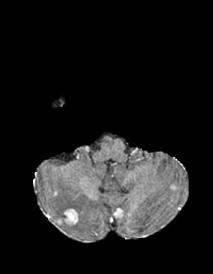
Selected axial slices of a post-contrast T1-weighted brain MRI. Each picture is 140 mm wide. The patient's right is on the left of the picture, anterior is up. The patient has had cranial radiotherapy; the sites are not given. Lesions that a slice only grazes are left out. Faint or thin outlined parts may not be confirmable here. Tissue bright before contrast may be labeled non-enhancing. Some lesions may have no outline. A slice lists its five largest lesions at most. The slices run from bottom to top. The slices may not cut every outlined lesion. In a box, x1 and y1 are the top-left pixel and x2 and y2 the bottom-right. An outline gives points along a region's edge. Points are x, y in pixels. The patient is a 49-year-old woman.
Slice 1: Metastasis in the right cerebellar hemisphere, 3 mm; enhancing lesion in the right cerebellar hemisphere, 15 × 12 mm in two parts; enhancing nodule in the cerebellum near the midline, 8 × 7 mm; enhancing lesion in the left cerebellar hemisphere, 5 × 4 mm.
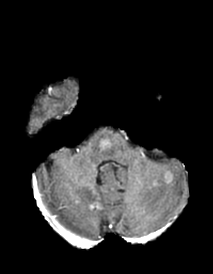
Slice 2: Enhancing metastasis in the right cerebellar hemisphere, 2 mm; metastasis in the right cerebellar hemisphere, 9 × 8 mm; enhancing metastasis in the brainstem, 7 × 6 mm; lesion in the left cerebellar hemisphere, 4 mm, box x1=154 y1=181 x2=158 y2=186; enhancing nodule in the left cerebellar hemisphere, 8 × 7 mm.
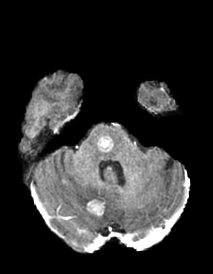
Slice 3: Enhancing lesion in the right cerebellar hemisphere, 13 × 11 mm; metastasis in the brainstem, 12 × 12 mm; metastasis in the left cerebellar hemisphere, 2 mm.
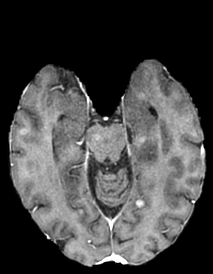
Slice 4: Metastasis in the right temporal lobe, 5 × 5 mm; enhancing lesion in the right temporo-occipital region, 3 mm; metastasis near the midline, 4 mm; enhancing lesion in the left temporo-occipital region, 6 × 5 mm; enhancing nodule in the left temporal lobe, 3 mm.
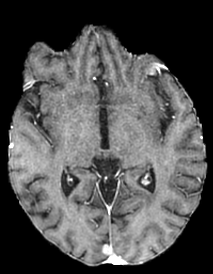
Slice 5: Enhancing lesion in the paramedian occipital region, 8 × 7 mm.
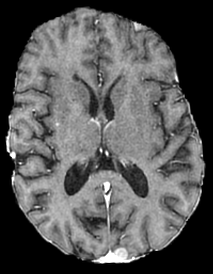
Slice 6: Enhancing metastasis in the right subinsular region, 3 mm; enhancing lesion in the left occipital lobe, 10 × 9 mm; metastasis in the left parieto-occipital region, 2 mm.
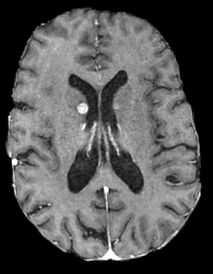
Slice 7: Enhancing lesion in the right deep gray matter, 9 × 8 mm; enhancing metastasis in the left deep gray matter, 4 mm.
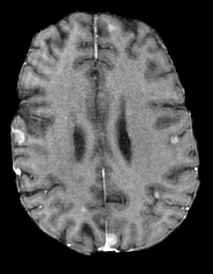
Slice 8: Enhancement along the surgical cavity over the right frontoparietal region, 9 × 4 mm; metastasis in the right parietal lobe, 4 mm; metastasis in the paramedian parieto-occipital region, 9 × 8 mm; enhancing metastasis in the left frontal lobe, 4 mm; enhancing metastasis in the left frontoparietal region, 5 mm; surgical cavity in the right frontoparietal region, 17 × 6 mm (eight outlined lesions in all).
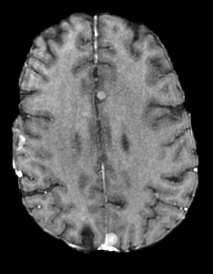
Slice 9: Enhancement along the surgical cavity over the right frontoparietal region, 10 × 5 mm; enhancing lesion near the midline, 7 × 6 mm; enhancing metastasis in the paramedian parieto-occipital region, 8 × 8 mm; metastasis in the left parietal lobe, 2 mm; surgical cavity in the right frontoparietal region, 16 × 6 mm.
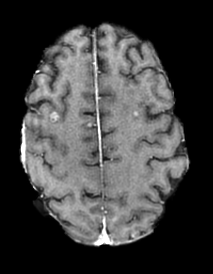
Slice 10: Enhancing lesion in the right frontal lobe, 8 × 7 mm; poorly enhancing lesion in the right frontoparietal region, 2 mm, box x1=83 y1=178 x2=86 y2=181; metastasis near the midline, 3 mm; enhancing nodule in the left parietal lobe, 2 mm; metastasis in the left frontal lobe, 4 mm.
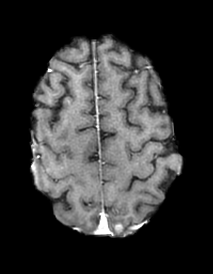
Slice 11: Metastasis in the right frontal lobe, 4 mm; metastasis in the left parietal lobe, 7 × 6 mm.
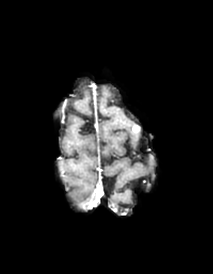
Slice 12: Metastasis in the left frontal lobe, 6 × 6 mm.
Outlined metastases on these slices: 37. The largest by volume, 15 × 12 mm, is in the right cerebellar hemisphere. Surgical cavity in the right frontoparietal region, 18 × 6 mm, with 0.28 mL of enhancing tissue at its margin.